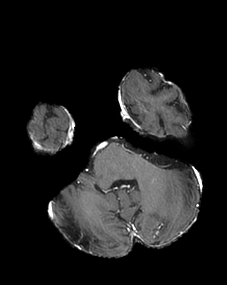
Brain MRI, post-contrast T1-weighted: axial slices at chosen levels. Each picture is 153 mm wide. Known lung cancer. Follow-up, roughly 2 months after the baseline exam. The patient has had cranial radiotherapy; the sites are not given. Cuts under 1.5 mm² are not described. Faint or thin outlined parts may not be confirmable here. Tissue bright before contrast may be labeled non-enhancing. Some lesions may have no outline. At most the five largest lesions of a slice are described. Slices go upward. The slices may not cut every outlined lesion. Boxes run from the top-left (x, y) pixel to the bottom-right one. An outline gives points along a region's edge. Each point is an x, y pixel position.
Slice 1: Ring-enhancing lesion in the left cerebellar hemisphere, 11 × 3 mm in two parts, parts at box (155, 231) to (159, 235) and box (157, 223) to (163, 229).
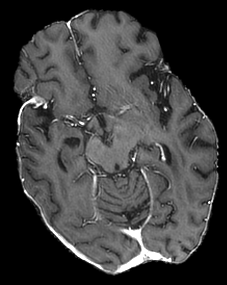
Slice 2: No metastasis is outlined at this level.
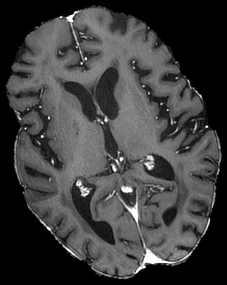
Slice 3: No metastasis recorded here.
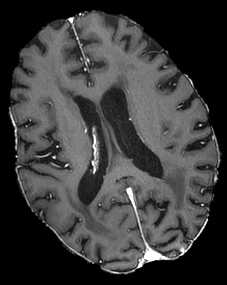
Slice 4: Enhancing lesion in the left occipital region, 5 mm, box (180, 247) to (185, 253).
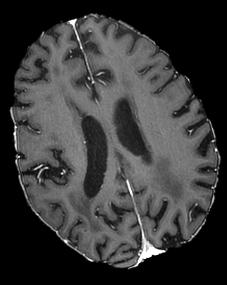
Slice 5: No metastasis is outlined at this level.
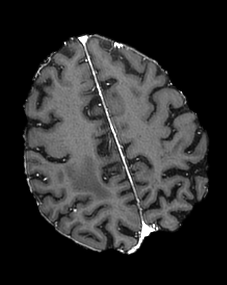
Slice 6: Metastasis in the right parietal lobe, 3 mm, box (73, 209) to (77, 212).
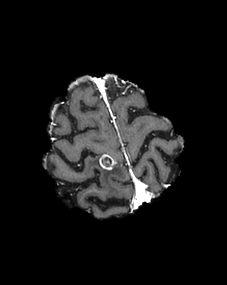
Slice 7: Enhancing lesion in the right frontoparietal region, 12 × 11 mm, outline 103,154 110,155 115,160 115,167 110,171 103,169 99,165 99,158.
{"metastases": "4, total 1.0 mL", "largest by volume": "12 × 11 mm in the right frontoparietal region", "compartments": "3 supratentorial, 1 infratentorial"}